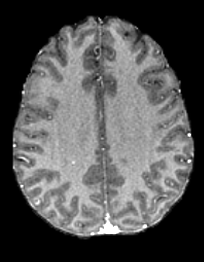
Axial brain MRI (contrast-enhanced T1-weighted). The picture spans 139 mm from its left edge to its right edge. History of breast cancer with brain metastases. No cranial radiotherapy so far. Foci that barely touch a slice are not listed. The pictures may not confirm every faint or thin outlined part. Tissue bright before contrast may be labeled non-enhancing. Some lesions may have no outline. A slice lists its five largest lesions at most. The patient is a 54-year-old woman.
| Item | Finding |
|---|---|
| Lesion 1 | enhancing lesion in the right parietal lobe, 7 × 6 mm, non-enhancing center |